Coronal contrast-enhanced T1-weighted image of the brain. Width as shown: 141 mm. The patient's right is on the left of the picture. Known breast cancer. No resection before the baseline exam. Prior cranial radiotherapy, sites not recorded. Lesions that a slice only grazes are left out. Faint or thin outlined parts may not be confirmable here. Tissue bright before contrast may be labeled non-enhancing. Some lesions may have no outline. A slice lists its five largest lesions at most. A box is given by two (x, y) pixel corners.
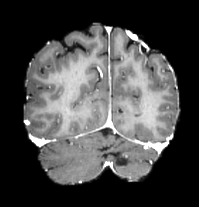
- A resection cavity of 12 × 7 mm lies in the left cerebellar hemisphere. Position: box (114, 157)-(131, 166).
- Enhancing tissue at the cavity margin in the left cerebellar hemisphere measures 5 × 3 mm. Its enhancement is faint at this level. Position: box (122, 154)-(129, 158).